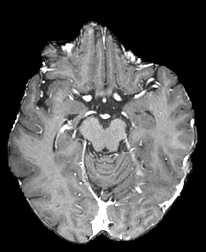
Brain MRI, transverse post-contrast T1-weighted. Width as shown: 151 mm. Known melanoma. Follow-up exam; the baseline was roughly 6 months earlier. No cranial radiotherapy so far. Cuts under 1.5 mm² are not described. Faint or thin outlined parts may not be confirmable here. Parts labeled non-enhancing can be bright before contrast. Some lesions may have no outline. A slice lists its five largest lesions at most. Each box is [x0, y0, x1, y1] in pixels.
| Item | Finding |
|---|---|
| Lesions on this slice | 2 |
| Lesion 1 | faint lesion in the left occipital lobe, 4 mm; box [120, 232, 124, 236] |
| Lesion 2 | metastasis in the left occipital lobe, 4 mm; box [126, 236, 130, 240] |